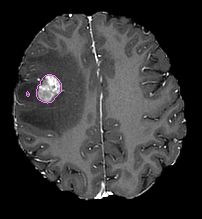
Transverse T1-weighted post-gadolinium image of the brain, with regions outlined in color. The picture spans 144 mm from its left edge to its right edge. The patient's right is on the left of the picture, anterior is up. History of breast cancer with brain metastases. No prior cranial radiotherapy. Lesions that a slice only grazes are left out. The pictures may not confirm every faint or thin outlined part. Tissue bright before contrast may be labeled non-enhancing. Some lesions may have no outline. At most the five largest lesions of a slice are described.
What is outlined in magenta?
An enhancing lesion, 3 mm, lies in the right frontal lobe. A metastasis in the right frontal lobe measures 20 × 16 mm.